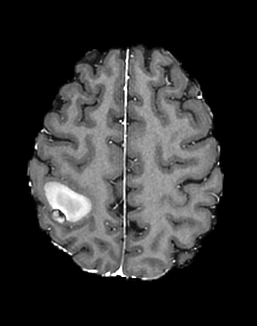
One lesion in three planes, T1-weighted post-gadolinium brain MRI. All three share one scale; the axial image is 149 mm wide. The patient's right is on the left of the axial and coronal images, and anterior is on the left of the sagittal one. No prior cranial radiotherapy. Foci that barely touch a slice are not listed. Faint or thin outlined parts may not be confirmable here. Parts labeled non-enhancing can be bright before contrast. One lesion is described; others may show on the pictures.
Axial: 32 × 21 mm.
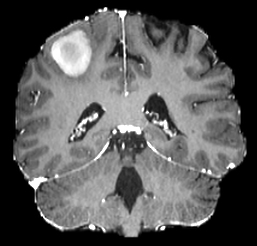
Coronal: 31 × 26 mm.
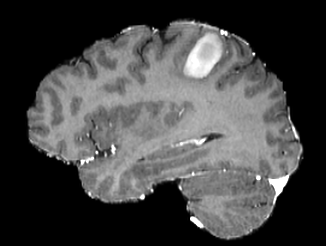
Sagittal: 32 × 20 mm.
{"lesion": "lesion in the right frontoparietal region", "size": "32 × 21 mm axial, 32 mm high, 8.4 mL", "part labeled non-enhancing": "98%"}